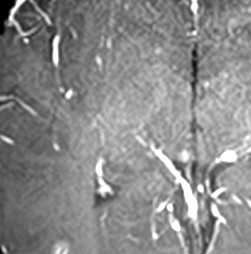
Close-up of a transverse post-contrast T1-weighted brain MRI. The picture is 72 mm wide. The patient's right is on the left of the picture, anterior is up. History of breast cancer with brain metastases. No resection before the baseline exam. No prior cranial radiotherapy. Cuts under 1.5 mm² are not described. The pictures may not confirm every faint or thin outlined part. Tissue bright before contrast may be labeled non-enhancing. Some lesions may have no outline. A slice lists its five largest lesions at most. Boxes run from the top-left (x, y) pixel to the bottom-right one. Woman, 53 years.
An enhancing lesion in the right temporo-occipital region measures 5 × 4 mm in the part shown. Location in the picture: box (50, 240) to (68, 253). There is an enhancing lesion in the brainstem, measuring 4 mm. Location in the picture: box (177, 149) to (189, 162).